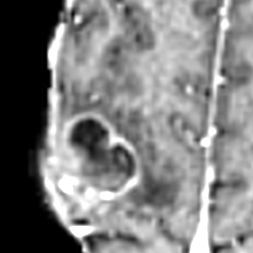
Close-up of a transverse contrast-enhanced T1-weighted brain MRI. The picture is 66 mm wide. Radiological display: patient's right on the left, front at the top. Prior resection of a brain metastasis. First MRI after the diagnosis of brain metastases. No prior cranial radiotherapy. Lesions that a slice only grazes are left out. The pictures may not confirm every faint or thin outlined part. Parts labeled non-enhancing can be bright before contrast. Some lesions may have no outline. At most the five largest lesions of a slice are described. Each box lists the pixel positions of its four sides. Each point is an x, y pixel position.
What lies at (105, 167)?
A ring-enhancing lesion, 25 × 19 mm, lies in the right frontoparietal region. A rim of enhancement surrounds a non-enhancing core.
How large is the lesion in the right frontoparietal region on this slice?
About 25 × 19 mm.
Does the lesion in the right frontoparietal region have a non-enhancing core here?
Yes, a non-enhancing core is outlined in it.